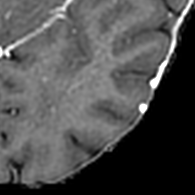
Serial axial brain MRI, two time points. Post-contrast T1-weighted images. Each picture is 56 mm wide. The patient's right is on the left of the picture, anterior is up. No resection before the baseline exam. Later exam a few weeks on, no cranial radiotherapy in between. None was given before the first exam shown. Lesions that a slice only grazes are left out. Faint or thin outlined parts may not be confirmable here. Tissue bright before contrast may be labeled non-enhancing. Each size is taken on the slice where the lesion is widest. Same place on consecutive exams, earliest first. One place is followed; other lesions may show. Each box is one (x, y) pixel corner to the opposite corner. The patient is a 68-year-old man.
First exam: 3 mm, 0.02 mL, box (139, 102) to (147, 113).
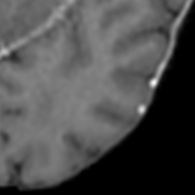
Second exam: 4 mm, 0.02 mL, box (137, 103) to (147, 115).
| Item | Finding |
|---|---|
| Lesion | lesion in the left occipital lobe |
| Second exam | measures 4 mm, previously 3 mm (volume 0.02 to 0.02 mL) |